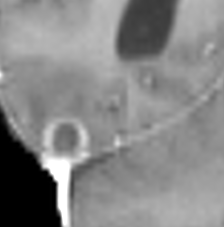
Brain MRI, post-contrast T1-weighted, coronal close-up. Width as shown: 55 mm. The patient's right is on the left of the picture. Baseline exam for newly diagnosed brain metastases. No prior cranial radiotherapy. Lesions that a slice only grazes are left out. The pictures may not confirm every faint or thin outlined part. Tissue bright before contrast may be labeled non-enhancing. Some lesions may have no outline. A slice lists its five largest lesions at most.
Findings: There is a centrally non-enhancing metastasis in the right temporal lobe, measuring 12 × 11 mm. It is ring-enhancing.
Impression: Ring-enhancing metastasis in the right temporal lobe.